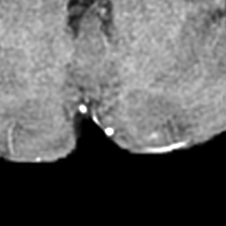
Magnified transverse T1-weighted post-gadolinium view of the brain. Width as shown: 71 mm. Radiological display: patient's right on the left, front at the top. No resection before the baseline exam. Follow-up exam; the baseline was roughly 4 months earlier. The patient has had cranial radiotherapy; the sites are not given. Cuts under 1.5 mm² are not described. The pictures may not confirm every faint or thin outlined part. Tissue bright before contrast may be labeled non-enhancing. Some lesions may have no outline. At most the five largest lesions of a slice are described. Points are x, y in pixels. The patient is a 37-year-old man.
An enhancing lesion in the left cerebellar hemisphere measures 4 mm. In the picture: (154, 135).